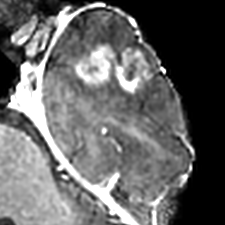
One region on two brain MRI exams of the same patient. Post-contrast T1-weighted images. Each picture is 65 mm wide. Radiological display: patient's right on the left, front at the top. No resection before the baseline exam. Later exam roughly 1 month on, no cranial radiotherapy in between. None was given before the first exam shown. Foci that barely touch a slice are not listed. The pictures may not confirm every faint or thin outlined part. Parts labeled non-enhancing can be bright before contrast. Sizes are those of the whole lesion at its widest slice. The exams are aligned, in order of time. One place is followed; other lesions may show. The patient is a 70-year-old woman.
First exam: 23 × 14 mm, 3.8 mL.
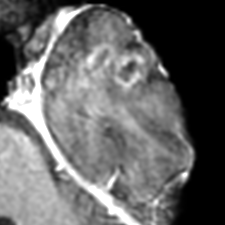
Second exam: 21 × 15 mm, 3.0 mL.
A lesion in the left temporal lobe is followed. On the second exam, it measures 21 mm, previously 23 mm (volume 3.8 to 3.0 mL).